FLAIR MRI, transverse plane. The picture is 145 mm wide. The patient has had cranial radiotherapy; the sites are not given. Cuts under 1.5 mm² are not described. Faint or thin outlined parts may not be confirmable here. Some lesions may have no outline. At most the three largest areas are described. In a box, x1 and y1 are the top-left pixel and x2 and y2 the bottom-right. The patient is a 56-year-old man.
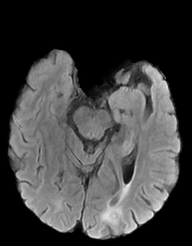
{"edema 1": "18 × 14 mm in the left parieto-occipital region; box x1=101 y1=207 x2=122 y2=224"}